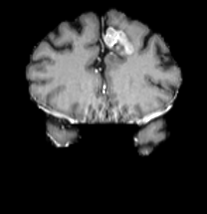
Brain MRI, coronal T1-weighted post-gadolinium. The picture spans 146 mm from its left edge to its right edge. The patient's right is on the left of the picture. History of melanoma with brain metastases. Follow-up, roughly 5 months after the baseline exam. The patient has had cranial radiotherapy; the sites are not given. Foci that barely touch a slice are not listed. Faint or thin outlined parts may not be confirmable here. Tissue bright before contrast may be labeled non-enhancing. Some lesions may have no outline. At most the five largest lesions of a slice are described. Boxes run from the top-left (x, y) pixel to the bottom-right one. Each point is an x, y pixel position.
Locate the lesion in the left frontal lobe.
Box (103, 28) to (135, 55).
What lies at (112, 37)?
In the left frontal lobe there is a metastasis, 25 × 16 mm. It has a part labeled non-enhancing.
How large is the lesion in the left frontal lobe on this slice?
About 25 × 16 mm.